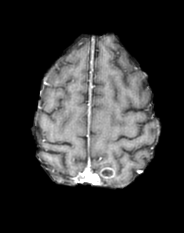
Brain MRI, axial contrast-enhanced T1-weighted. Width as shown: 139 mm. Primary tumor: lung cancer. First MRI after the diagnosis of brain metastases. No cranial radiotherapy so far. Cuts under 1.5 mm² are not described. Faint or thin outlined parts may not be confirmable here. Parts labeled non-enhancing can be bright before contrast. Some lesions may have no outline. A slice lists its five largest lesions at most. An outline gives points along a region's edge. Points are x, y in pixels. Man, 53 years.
- An enhancing lesion, 13 × 10 mm, lies in the left parietal lobe. It is ring-enhancing. In the picture: outline 104,167 113,168 116,172 115,177 110,180 101,178 99,175 99,171.